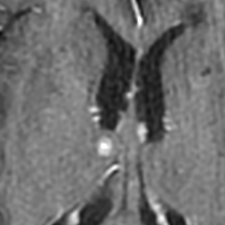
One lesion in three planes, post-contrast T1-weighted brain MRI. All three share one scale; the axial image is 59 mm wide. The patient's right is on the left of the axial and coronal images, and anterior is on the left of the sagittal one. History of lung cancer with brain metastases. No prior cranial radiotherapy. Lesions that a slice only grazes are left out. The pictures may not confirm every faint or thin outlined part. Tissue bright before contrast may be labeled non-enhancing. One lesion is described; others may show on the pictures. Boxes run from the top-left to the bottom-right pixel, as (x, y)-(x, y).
Axial: 6 × 4 mm, box (95, 135)-(111, 157).
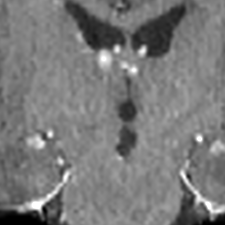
Coronal: 5 × 4 mm, box (96, 50)-(111, 69).
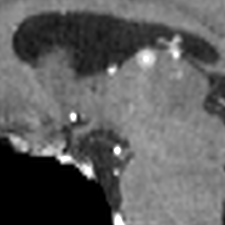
Sagittal: 6 × 6 mm, box (136, 50)-(157, 69).
There is an enhancing lesion near the midline. Overall size: 6 × 4 mm axially, 5 mm craniocaudally; volume 0.07 mL.